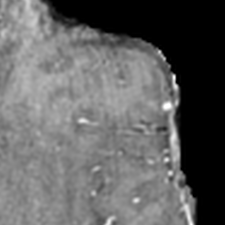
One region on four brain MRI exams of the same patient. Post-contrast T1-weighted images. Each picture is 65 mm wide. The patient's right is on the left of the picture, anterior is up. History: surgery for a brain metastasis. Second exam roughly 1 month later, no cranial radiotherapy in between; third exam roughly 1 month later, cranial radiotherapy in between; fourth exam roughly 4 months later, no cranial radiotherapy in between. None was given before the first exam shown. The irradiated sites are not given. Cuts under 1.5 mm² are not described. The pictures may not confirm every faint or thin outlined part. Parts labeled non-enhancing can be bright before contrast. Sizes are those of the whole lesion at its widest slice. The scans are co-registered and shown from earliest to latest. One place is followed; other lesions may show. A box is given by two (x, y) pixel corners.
First exam: 3 mm, 0.01 mL, box (163, 103)-(173, 111).
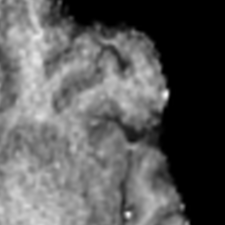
Second exam: 5 mm, 0.03 mL, box (161, 90)-(169, 98).
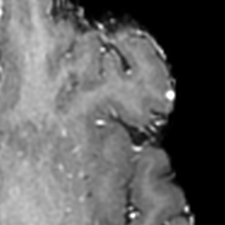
Third exam: 4 mm, 0.02 mL, box (166, 89)-(176, 101).
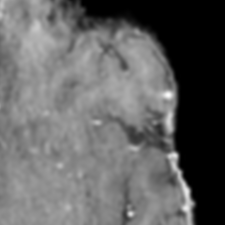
Fourth exam: 4 mm, 0.03 mL, box (161, 91)-(173, 101).
Findings: A lesion in the left frontal lobe is followed. On the second exam, it measures 5 mm, previously 3 mm (volume 0.01 to 0.03 mL). On the third exam, it shows no clear change in size (4 mm, previously 5 mm). On the fourth exam, it measures 4 mm, previously 4 mm (volume 0.02 to 0.03 mL).